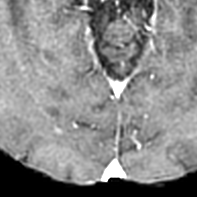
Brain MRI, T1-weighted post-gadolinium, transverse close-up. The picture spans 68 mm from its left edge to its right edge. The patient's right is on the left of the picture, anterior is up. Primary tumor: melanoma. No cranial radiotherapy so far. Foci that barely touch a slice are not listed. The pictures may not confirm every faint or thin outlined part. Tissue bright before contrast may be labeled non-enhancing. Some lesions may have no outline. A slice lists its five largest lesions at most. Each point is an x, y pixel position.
Findings: A lesion, 5 × 4 mm, lies near the tentorium on the right. It has a part labeled non-enhancing. In the picture: (57, 132).
Impression: Metastasis near the tentorium on the right.